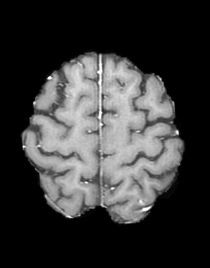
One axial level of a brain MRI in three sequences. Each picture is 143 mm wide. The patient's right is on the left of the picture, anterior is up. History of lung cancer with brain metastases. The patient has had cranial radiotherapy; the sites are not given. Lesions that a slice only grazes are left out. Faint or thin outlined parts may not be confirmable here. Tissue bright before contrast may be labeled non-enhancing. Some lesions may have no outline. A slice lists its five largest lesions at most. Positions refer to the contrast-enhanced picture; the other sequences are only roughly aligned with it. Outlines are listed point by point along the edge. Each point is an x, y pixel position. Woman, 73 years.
Post-contrast T1-weighted image.
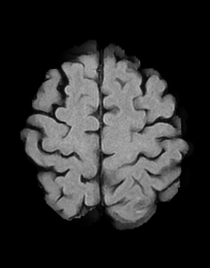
T2 FLAIR image.
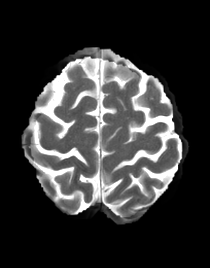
T2-weighted image.
Findings: An enhancing metastasis, 6 × 3 mm, lies in the left parietal lobe. In the picture: outline 139,199 142,199 144,206 139,204.
Impression: Enhancing lesion in the left parietal lobe.